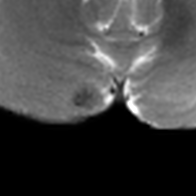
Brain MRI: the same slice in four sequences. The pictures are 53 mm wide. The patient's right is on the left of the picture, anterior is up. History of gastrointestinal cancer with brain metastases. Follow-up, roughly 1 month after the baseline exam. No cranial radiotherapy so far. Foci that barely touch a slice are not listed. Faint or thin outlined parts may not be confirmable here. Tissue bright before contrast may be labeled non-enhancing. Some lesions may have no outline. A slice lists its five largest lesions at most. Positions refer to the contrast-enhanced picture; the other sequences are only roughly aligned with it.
T2-weighted image.
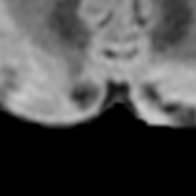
T2 FLAIR image.
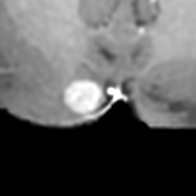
Contrast-enhanced T1-weighted image.
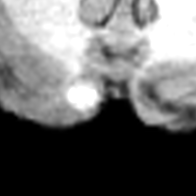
Pre-contrast T1-weighted image.
An enhancing nodule, 12 × 10 mm, lies in the right cerebellar hemisphere.